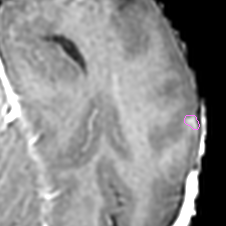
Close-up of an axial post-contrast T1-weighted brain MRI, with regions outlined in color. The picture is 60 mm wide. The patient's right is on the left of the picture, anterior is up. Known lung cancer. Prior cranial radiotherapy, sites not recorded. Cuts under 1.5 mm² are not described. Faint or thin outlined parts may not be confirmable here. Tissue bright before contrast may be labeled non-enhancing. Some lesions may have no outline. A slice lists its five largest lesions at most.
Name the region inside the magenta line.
An enhancing lesion in the left temporal region measures 4 mm.